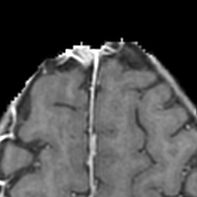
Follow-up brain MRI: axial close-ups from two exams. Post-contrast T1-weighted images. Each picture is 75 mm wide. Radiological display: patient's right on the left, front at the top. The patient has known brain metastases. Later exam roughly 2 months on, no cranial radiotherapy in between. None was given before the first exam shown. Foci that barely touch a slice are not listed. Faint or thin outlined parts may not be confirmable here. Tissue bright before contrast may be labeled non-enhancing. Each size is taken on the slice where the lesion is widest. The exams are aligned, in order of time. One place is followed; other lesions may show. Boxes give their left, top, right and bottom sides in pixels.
First exam: 28 mm across, 1.0 mL, parts at box left=55, top=43, right=94, bottom=68 and box left=98, top=40, right=124, bottom=57.
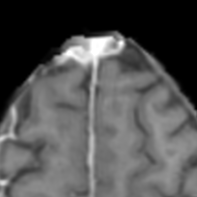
Second exam: 29 mm across, 1.4 mL, box left=53, top=35, right=125, bottom=68.
Target: a plaque-like enhancing deposit over the paramedian frontal region. On the second exam, it measures 29 mm, previously 28 mm (volume 1.0 to 1.4 mL).